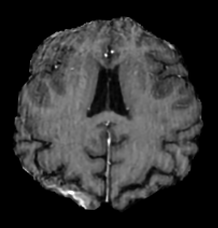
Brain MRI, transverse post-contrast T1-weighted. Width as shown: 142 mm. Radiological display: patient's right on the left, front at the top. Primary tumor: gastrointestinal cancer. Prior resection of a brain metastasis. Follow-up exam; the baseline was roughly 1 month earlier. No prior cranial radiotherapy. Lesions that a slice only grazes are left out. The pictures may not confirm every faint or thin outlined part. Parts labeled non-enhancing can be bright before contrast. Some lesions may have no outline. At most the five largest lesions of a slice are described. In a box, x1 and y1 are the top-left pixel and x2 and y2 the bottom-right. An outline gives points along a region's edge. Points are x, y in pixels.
- A resection cavity of 10 × 6 mm lies in the right frontoparietal region. Position: box x1=78 y1=178 x2=89 y2=192.
- A resection cavity of 4 mm lies in the right frontoparietal region. Position: box x1=76 y1=199 x2=81 y2=205.
- Over the right frontoparietal region there is enhancing tissue at the cavity margin, 29 mm from end to end in two parts. Position: parts at box x1=48 y1=185 x2=62 y2=189 and outline 66,190 73,190 77,192 84,192 89,196 90,201 88,203 87,209 84,209 82,207 83,201 80,198 76,200 69,194 65,195 64,192.